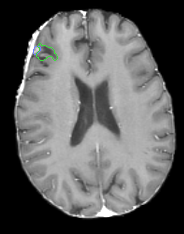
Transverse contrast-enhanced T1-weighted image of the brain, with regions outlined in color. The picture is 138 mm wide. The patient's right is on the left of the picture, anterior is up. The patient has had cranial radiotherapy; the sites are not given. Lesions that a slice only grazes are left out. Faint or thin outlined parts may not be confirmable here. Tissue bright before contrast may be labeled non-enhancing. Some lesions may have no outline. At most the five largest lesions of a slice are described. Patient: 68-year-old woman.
Blue: tumor; green: surgical cavity.
There is a surgical cavity in the right frontal lobe, 17 × 12 mm on this slice. There is enhancing tissue at the cavity margin in the right frontal lobe, measuring 7 × 4 mm.